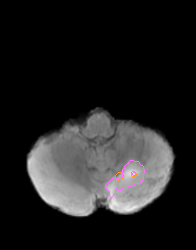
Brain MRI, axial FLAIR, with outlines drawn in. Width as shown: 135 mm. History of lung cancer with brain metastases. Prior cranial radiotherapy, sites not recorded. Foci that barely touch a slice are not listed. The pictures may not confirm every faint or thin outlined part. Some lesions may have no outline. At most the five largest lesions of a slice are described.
Orange: tumor; magenta: FLAIR-bright signal (edema or treatment change).
There is outlined tumor tissue in the left cerebellar hemisphere, measuring 14 × 5 mm in two parts. Bright T2/FLAIR signal (edema or treatment change) of 31 × 17 mm surrounds it.